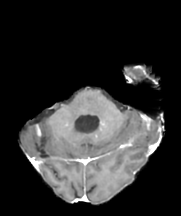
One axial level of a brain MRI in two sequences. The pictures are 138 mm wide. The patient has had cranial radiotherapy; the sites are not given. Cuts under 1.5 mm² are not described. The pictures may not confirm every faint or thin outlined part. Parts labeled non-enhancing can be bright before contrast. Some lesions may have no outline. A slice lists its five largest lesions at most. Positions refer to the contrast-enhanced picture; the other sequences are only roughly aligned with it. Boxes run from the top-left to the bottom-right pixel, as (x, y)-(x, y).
T1-weighted post-gadolinium image.
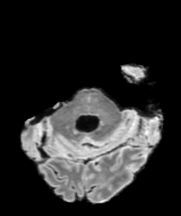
FLAIR image.
This slice shows four metastases. There is an enhancing lesion in the right cerebellar hemisphere, measuring 10 × 4 mm. In the picture: box (36, 125)-(42, 137). There is a poorly enhancing lesion in the right cerebellar hemisphere, measuring 2 mm. In the picture: box (66, 123)-(68, 126). A lesion, 2 mm, lies in the left cerebellar hemisphere. It is faint on this slice. Position: box (95, 135)-(98, 137). In the left posterior fossa there is a faint lesion, 6 × 3 mm in two parts. Location in the picture: parts at box (100, 122)-(104, 125) and box (100, 128)-(102, 130).